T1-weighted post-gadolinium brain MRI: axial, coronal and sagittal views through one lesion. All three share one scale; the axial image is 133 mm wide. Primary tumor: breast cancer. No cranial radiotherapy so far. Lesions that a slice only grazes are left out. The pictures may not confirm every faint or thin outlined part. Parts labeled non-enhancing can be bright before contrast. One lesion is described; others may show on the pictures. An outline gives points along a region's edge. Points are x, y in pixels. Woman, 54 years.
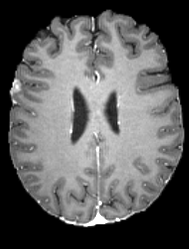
Axial: 10 × 7 mm, outline 14,79 19,79 21,82 21,90 19,93 13,93 11,90 11,87 13,86.
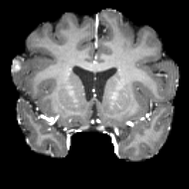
Coronal: 9 × 8 mm, outline 13,60 20,61 21,64 21,70 17,73 14,73 11,70 11,66 13,64.
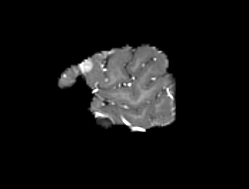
Sagittal: 10 × 10 mm, outline 83,60 89,60 93,63 92,70 88,73 83,73 80,70 79,64.
There is an enhancing metastasis in the right frontal region. It measures 10 × 7 mm in the axial plane and 10 mm in total height, with a volume of 0.34 mL.